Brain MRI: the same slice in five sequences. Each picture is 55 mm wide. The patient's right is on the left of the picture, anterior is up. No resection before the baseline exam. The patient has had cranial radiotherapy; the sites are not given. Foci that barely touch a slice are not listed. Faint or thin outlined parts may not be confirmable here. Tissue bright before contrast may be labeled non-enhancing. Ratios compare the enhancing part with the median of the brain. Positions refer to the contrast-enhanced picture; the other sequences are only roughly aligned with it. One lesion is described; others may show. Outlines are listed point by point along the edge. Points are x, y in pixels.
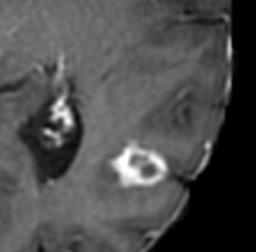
Contrast-enhanced T1-weighted image.
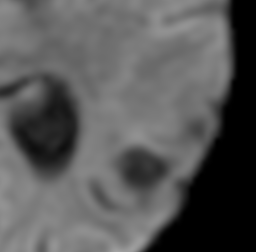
Diffusion-weighted image.
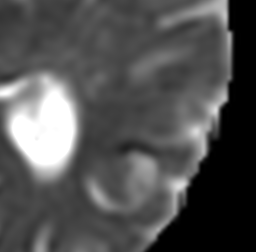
ADC map.
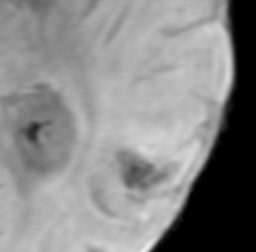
Susceptibility-weighted image.
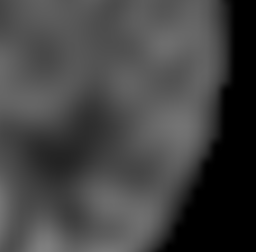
ASL perfusion image.
An enhancing lesion, 13 × 10 mm, lies in the left temporoparietal region. Its center does not enhance. Position: outline 133,140 154,148 171,165 160,187 117,185 117,176 108,161. The ADC of the enhancing part is about 1.2 times that of brain. The ASL signal of the enhancing part is about 1.0 times that of brain.